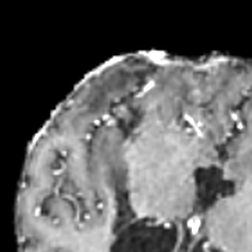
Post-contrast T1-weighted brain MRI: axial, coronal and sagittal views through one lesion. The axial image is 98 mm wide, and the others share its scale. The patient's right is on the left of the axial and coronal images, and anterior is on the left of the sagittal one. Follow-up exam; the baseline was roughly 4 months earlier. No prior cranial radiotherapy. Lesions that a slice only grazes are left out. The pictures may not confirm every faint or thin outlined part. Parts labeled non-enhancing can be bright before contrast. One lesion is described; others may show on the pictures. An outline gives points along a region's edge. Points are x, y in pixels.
Axial: 6 × 6 mm, faint, outline 118,104 126,105 128,109 127,115 122,117 117,117 115,115 114,108.
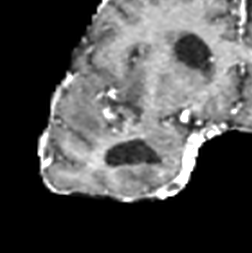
Coronal: 8 × 4 mm, faint, outline 121,107 124,111 135,114 135,119 132,123 126,122 126,119 117,111.
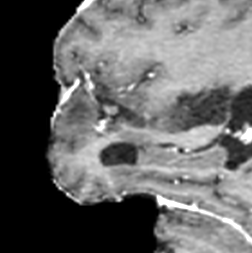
Sagittal: 5 × 4 mm, outline 105,106 111,107 116,105 118,113 106,115.
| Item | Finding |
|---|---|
| Lesion | enhancement along the surgical cavity in the right cerebral hemisphere |
| Size | 6 mm in the axial plane and 11 mm in height, 0.12 mL |